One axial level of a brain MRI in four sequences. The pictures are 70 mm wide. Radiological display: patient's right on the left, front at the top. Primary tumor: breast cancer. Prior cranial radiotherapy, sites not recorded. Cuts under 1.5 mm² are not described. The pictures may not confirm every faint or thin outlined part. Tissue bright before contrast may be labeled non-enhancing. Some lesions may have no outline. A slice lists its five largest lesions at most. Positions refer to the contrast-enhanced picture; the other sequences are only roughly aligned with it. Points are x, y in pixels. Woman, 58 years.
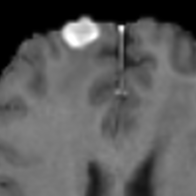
T1-weighted post-gadolinium image.
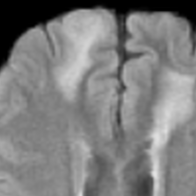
FLAIR image.
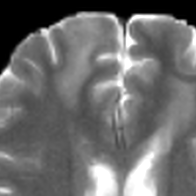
T2-weighted image.
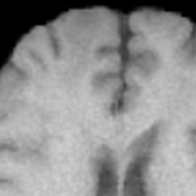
Unenhanced T1-weighted image.
{"lesion 1": "metastatic lesion in the right frontal lobe, 15 × 12 mm, edema 24 × 10 mm beside it; (84, 32)", "lesion 2": "faint lesion in the left frontal lobe, 4 mm, edema 23 × 15 mm; (180, 97)"}